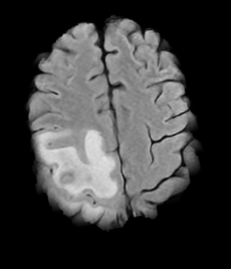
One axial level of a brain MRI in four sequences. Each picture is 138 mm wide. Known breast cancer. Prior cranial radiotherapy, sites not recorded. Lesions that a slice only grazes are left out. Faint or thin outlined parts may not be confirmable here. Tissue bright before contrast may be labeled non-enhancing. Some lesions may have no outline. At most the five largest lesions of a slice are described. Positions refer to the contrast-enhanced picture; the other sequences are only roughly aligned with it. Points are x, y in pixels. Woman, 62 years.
FLAIR image.
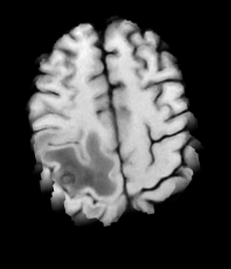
Unenhanced T1-weighted image.
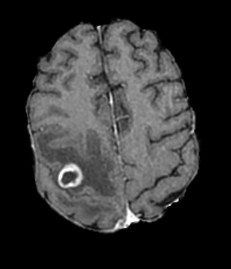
Post-contrast T1-weighted image.
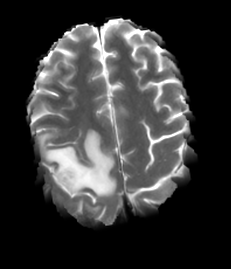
T2-weighted image.
There is a metastasis in the right frontoparietal region, measuring 17 × 16 mm. It is ring-enhancing. Surrounding edema measures 59 × 41 mm on this slice. In the picture: (70, 176).